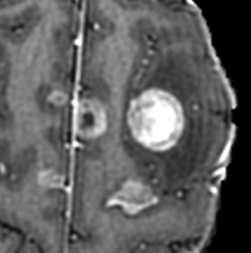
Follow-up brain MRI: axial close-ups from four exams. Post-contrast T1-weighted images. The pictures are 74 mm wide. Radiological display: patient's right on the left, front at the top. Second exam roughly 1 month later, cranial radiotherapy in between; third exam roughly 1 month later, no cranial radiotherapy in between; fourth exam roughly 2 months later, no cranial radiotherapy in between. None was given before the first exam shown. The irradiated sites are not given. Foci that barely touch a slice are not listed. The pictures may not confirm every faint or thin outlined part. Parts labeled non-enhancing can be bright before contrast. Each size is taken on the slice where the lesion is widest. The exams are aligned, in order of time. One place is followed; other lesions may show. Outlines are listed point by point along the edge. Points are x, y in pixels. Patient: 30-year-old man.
First exam: 13 × 10 mm, 0.74 mL, outline 84,99 103,103 107,113 109,125 96,140 83,140 75,130 75,109.
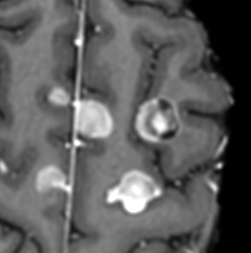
Second exam: 13 × 10 mm, 0.81 mL, outline 87,99 105,105 114,120 114,132 106,140 84,138 78,132 75,112.
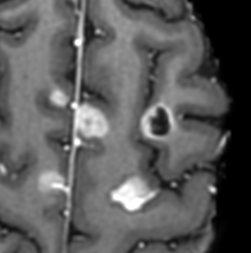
Third exam: 12 × 9 mm, 0.49 mL, outline 84,103 97,106 104,112 109,119 108,135 103,138 87,138 83,135 75,117.
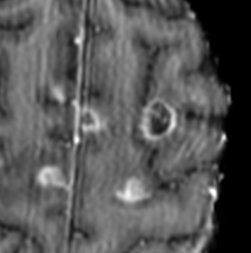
Fourth exam: 10 × 8 mm, 0.25 mL, outline 85,106 92,107 102,117 107,125 105,131 97,135 85,135 81,131 79,115.
- A metastasis in the left frontal lobe is followed.
- On the second exam, it shows no clear change in size (13 mm, previously 13 mm).
- On the third exam, it measures 12 mm against 13 mm before (volume 0.81 to 0.49 mL).
- On the fourth exam, it measures 10 mm against 12 mm before (volume 0.49 to 0.25 mL).